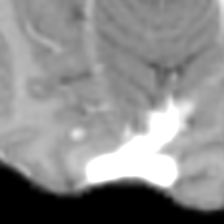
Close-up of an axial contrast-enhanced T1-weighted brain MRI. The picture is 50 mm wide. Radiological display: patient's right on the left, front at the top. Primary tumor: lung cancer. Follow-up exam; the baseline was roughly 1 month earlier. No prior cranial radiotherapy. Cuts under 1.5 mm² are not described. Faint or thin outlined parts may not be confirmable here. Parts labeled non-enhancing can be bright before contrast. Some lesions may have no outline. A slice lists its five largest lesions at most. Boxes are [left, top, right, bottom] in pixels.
A poorly enhancing lesion near the tentorium on the right measures 4 mm. Location in the picture: box [70, 126, 86, 142].